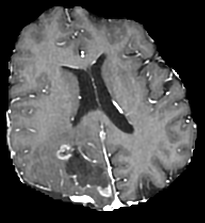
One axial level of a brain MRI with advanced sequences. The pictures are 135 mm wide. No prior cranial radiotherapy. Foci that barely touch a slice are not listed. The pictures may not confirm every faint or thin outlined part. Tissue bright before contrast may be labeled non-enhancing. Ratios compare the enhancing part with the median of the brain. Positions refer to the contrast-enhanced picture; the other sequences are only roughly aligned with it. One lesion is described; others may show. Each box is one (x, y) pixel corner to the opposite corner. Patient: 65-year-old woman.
Post-contrast T1-weighted image.
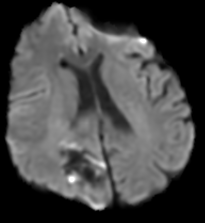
Diffusion-weighted image.
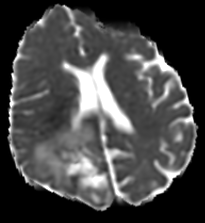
ADC map.
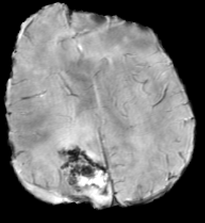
Susceptibility-weighted image.
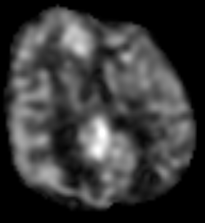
ASL perfusion image.
{"lesion": "enhancing tissue at the cavity margin in the right frontoparietal region, 48 × 15 mm in two parts; parts at box (55, 143) to (74, 161) and box (98, 185) to (112, 197)", "ADC": "ratio 1.3", "perfusion": "ratio 0.8"}